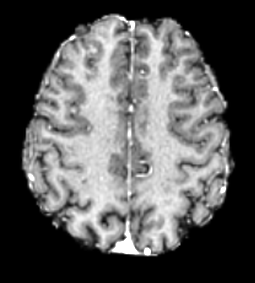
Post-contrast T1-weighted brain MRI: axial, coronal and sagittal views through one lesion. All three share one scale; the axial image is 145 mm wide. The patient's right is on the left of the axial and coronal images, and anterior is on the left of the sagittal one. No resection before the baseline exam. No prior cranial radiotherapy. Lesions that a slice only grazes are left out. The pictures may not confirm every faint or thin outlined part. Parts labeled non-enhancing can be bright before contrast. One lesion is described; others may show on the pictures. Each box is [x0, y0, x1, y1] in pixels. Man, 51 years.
Axial: 5 × 4 mm, faint, box [70, 107, 78, 114].
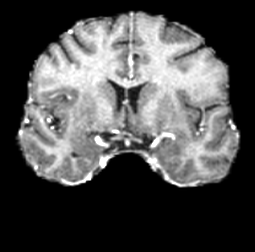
Coronal: 5 × 5 mm, faint, box [70, 64, 78, 71].
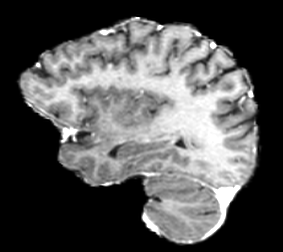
Sagittal: 5 × 4 mm, box [107, 64, 114, 71].
There is an enhancing nodule in the right frontal lobe. Overall size: 5 × 4 mm axially, 4 mm craniocaudally; volume 0.03 mL.